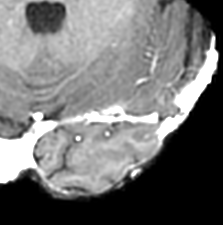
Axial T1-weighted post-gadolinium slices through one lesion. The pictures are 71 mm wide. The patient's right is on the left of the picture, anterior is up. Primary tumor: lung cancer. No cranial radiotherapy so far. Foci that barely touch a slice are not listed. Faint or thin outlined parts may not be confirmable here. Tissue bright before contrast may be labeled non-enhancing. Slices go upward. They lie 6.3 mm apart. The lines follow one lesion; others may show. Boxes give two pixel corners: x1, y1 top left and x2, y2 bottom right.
Slice 1: the lesion has no outline here.
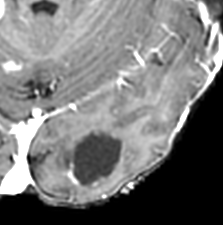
Slice 2: 23 × 20 mm, with a non-enhancing core, box x1=62 y1=123 x2=125 y2=189.
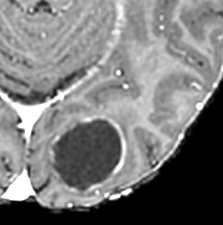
Slice 3: 28 × 25 mm, with a non-enhancing core, box x1=48 y1=112 x2=130 y2=193.
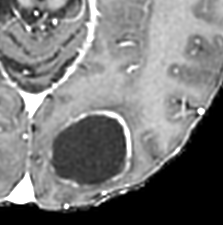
Slice 4: 29 × 26 mm, with a non-enhancing core, box x1=48 y1=109 x2=133 y2=193.
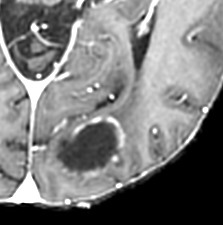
Slice 5: 24 × 18 mm, with a non-enhancing core, box x1=57 y1=116 x2=125 y2=178.
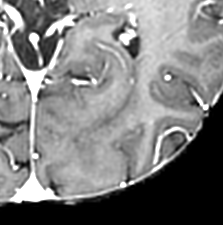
Slice 6: the lesion has no outline here.
The images show a largely non-enhancing lesion in the left cerebral hemisphere. Overall size: 29 × 26 mm axially, 31 mm craniocaudally; volume 11 mL. About 69% of the lesion does not enhance.